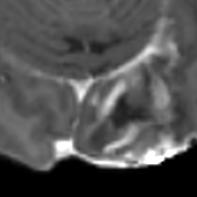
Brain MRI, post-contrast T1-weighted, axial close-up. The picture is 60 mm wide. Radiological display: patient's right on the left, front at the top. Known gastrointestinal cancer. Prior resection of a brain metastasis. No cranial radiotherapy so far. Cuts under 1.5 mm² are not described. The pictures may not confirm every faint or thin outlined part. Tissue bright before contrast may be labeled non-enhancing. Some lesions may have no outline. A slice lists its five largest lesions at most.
Postoperative cavity near the tentorium on the left, 34 × 23 mm. Enhancement along the surgical cavity near the tentorium on the left measures 29 × 8 mm in three parts. Enhancing tissue at the cavity margin near the midline measures 3 mm. Enhancing tissue at the cavity margin on the left measures 20 mm from end to end in three parts.